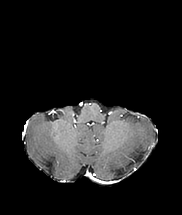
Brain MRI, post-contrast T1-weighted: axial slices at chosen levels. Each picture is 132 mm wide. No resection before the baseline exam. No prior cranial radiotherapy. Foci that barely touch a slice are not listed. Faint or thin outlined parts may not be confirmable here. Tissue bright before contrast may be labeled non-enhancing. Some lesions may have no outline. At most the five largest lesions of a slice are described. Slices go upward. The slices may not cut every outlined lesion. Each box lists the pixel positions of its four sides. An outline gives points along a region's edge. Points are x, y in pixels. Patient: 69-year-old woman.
Slice 1: No lesion marked on this slice.
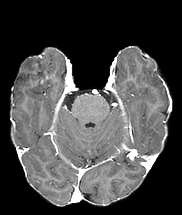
Slice 2: No metastasis recorded here.
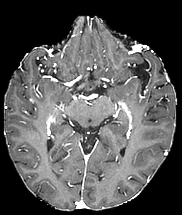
Slice 3: Enhancing metastasis in the right temporal lobe, 5 × 3 mm, box left=29, top=98, right=35, bottom=103.
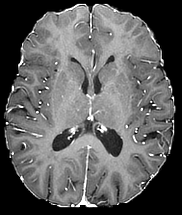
Slice 4: No lesion marked on this slice.
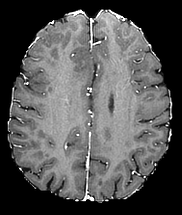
Slice 5: No metastasis recorded here.
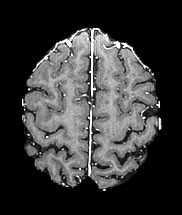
Slice 6: No lesion marked on this slice.
A single metastasis is outlined in the right temporal lobe: 5 × 3 mm, 0.04 mL.